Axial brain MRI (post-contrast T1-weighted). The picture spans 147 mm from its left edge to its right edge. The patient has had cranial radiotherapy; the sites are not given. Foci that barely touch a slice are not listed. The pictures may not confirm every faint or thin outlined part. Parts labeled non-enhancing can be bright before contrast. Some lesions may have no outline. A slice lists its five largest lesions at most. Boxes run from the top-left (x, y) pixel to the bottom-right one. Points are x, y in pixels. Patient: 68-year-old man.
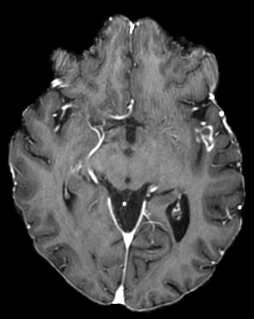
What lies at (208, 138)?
There is enhancement along the surgical cavity in the left temporo-insular region, measuring 16 × 9 mm. A non-enhancing core lies within it.
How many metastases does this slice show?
One: 16 × 9 mm in the left temporo-insular region.
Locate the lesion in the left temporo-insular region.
Box (202, 125) to (216, 152).